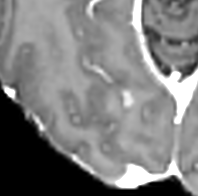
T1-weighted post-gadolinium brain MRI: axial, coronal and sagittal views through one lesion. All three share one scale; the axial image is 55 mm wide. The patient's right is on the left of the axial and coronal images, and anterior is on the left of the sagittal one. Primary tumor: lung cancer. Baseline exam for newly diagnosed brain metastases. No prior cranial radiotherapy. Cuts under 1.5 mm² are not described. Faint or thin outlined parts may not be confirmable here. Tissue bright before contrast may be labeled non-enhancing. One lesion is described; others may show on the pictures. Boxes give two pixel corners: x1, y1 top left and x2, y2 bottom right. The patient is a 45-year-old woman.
Axial: 6 × 4 mm, box x1=121 y1=90 x2=134 y2=111.
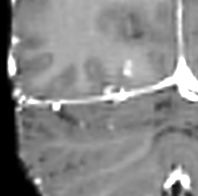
Coronal: 5 × 4 mm, box x1=121 y1=60 x2=134 y2=78.
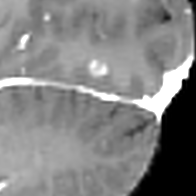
Sagittal: 7 × 5 mm, box x1=90 y1=60 x2=111 y2=78.
The images show an enhancing nodule near the tentorium on the right. It measures 6 × 4 mm in the axial plane and 5 mm in total height, with a volume of 0.05 mL.